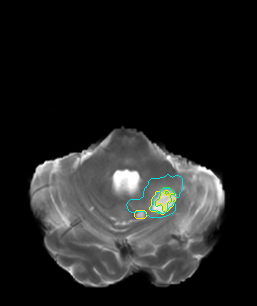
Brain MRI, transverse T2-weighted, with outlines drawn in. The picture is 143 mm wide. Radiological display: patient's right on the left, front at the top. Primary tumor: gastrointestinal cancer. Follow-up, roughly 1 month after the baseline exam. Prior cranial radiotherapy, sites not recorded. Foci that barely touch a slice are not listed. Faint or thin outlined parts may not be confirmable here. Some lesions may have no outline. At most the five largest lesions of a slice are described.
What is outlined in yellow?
Outlined tumor tissue in the left medial cerebellum measures 6 × 5 mm. In the left posterior fossa there is outlined tumor tissue, 16 × 13 mm in three parts.
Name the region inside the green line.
There is a surgical cavity in the left cerebellar hemisphere, 14 × 10 mm on this slice.
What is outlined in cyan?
T2-bright signal (edema or treatment change), covering 3.0 cm² of this slice.